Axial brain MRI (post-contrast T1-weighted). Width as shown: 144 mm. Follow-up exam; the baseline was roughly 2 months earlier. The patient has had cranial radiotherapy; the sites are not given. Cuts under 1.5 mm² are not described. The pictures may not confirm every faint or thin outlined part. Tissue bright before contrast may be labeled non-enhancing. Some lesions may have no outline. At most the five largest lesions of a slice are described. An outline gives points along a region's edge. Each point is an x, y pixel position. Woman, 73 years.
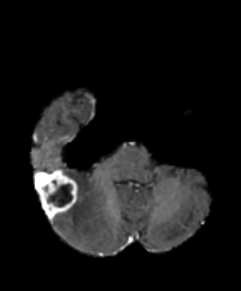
Findings: A centrally non-enhancing metastasis near the tentorium on the right measures 28 × 24 mm. It is partly non-enhancing. Location in the picture: outline (56, 169) (75, 180) (79, 198) (67, 212) (52, 217) (41, 203) (40, 185).
Impression: Ring-enhancing metastasis near the tentorium on the right.